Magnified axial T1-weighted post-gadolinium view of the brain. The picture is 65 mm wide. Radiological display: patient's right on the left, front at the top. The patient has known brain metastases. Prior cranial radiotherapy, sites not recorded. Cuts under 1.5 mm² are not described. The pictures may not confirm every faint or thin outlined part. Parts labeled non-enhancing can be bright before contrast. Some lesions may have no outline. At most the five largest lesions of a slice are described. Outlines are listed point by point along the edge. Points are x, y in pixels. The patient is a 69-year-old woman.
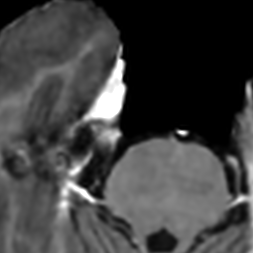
There is a sheet-like enhancing lesion over the right temporal region, measuring 22 × 10 mm. In the picture: outline (119, 59) (125, 63) (125, 100) (120, 111) (120, 137) (112, 144) (100, 128) (84, 116) (100, 99).